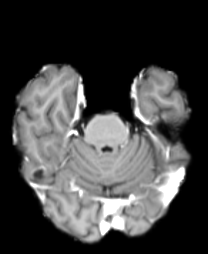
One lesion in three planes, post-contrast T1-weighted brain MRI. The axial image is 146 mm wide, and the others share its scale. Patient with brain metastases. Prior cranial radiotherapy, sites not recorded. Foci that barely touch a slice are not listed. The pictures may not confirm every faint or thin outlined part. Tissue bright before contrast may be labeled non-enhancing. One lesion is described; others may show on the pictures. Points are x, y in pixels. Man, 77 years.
Axial: 11 mm long and up to 3 mm thick, faint, (42, 167).
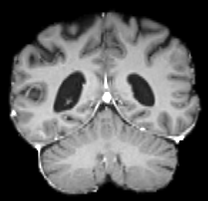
Coronal: 10 × 8 mm, faint, (37, 134).
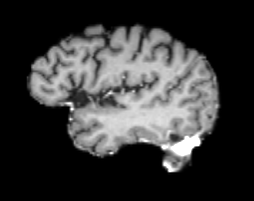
Sagittal: 8 × 4 mm, faint, (168, 133).
- The images show enhancement along the surgical cavity in the right temporal lobe.
- It extends over 11 mm in the axial plane and 7 mm in height; volume 0.14 mL.